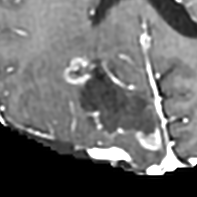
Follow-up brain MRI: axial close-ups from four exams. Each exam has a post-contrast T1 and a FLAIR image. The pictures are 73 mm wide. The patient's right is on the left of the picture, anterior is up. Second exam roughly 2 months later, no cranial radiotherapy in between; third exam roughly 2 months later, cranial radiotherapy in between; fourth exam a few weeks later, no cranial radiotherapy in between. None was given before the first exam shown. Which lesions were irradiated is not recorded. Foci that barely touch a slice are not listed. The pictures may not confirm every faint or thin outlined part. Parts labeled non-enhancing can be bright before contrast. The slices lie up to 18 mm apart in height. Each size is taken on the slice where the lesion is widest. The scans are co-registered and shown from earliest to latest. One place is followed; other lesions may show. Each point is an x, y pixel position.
First exam: 47 × 15 mm, 4.0 mL, parts at (78, 60) and (153, 142).
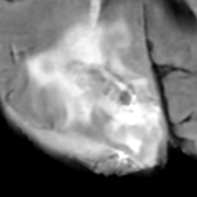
First exam, FLAIR: edema 55 × 48 mm at this level.
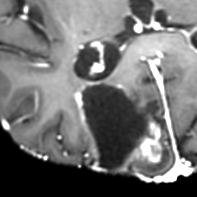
Second exam: 41 × 18 mm, 1.7 mL in two parts, parts at (78, 91) and (91, 82) and (150, 148).
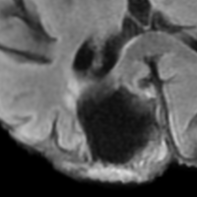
Second exam, FLAIR: edema 15 × 10 mm at this level.
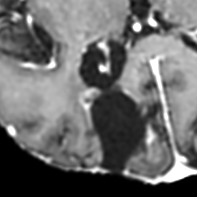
Third exam: 37 × 12 mm, 1.9 mL, parts at (86, 97) and (150, 137).
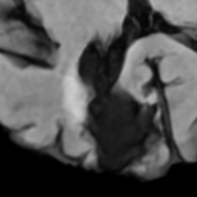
Third exam, FLAIR: edema 21 × 8 mm at this level.
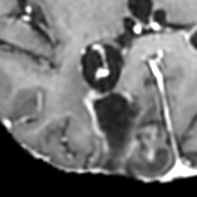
Fourth exam: 28 × 20 mm, 1.7 mL in four parts, largest parts at (92, 96) and (132, 146) and (151, 153).
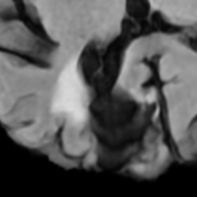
Fourth exam, FLAIR: edema 26 × 14 mm at this level.
- Target: enhancing tissue at the cavity margin in the right frontoparietal region.
- On the second exam, it has a volume of 1.7 mL, previously 4.0 mL.
- On the third exam, it has a volume of 1.9 mL, previously 1.7 mL.
- On the fourth exam, it has a volume of 1.7 mL, previously 1.9 mL.